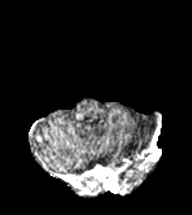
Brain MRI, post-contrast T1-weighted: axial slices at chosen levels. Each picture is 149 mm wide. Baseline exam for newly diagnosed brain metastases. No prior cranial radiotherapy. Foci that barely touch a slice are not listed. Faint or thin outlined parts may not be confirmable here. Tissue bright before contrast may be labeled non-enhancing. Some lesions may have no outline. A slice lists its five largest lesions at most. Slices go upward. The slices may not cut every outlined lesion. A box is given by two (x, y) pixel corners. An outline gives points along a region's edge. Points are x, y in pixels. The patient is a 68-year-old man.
Slice 1: Metastasis in the right cerebellar hemisphere, 5 × 4 mm.
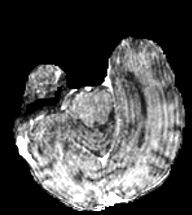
Slice 2: No metastasis recorded here.
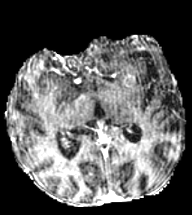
Slice 3: Enhancing metastasis in the left deep gray matter, 11 × 10 mm.
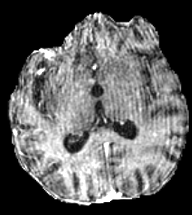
Slice 4: Enhancing lesion near the midline, 7 × 4 mm; enhancing metastasis in the left parietal lobe, 4 mm.
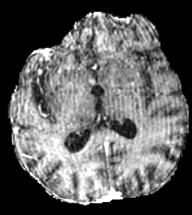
Slice 5: Enhancing metastasis near the midline, 7 × 5 mm.
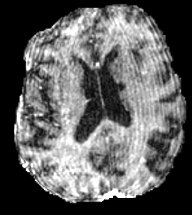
Slice 6: Metastasis in the right parieto-occipital region, 6 × 5 mm; enhancing metastasis in the left deep gray matter, 2 mm; metastasis in the left fronto-insular region, 4 mm.
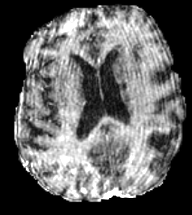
Slice 7: Enhancing lesion in the right parieto-occipital region, 14 × 6 mm in two parts; enhancing nodule in the left deep gray matter, 2 mm.
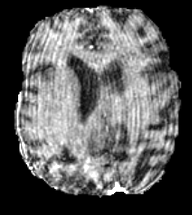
Slice 8: Metastasis in the left frontal lobe, 6 × 6 mm.
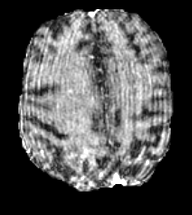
Slice 9: Enhancing lesion in the right frontal lobe, 3 mm.
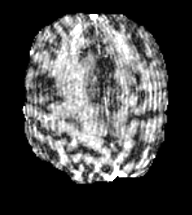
Slice 10: No metastasis recorded here.
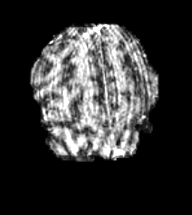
Slice 11: No metastasis recorded here.
Number of metastases: nine; total tumor volume 0.87 mL. The largest by volume lies in the left deep gray matter and measures 11 × 10 mm. Supratentorial: eight; infratentorial: one.